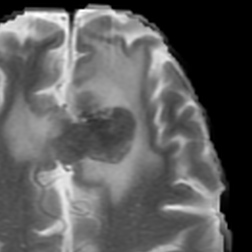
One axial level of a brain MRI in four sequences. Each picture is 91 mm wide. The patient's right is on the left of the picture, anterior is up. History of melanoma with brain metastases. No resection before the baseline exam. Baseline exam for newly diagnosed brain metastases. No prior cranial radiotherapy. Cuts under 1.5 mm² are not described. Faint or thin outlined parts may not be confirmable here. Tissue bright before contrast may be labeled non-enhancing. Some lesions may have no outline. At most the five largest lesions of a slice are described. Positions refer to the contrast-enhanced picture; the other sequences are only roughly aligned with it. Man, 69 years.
T2-weighted image.
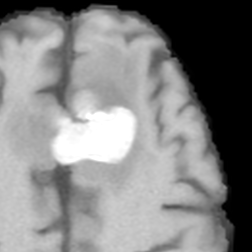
Pre-contrast T1-weighted image.
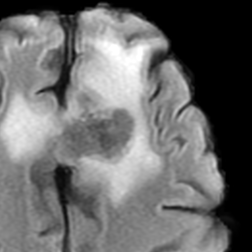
FLAIR image.
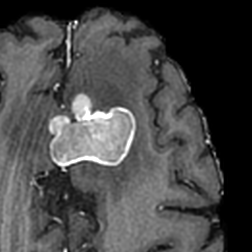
Contrast-enhanced T1-weighted image.
A lesion in the left cerebral hemisphere measures 35 × 30 mm. It has a part labeled non-enhancing. Bright T2/FLAIR signal (edema) of 64 × 34 mm surrounds it.